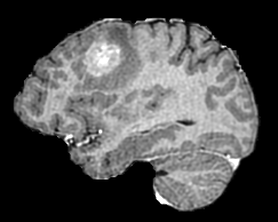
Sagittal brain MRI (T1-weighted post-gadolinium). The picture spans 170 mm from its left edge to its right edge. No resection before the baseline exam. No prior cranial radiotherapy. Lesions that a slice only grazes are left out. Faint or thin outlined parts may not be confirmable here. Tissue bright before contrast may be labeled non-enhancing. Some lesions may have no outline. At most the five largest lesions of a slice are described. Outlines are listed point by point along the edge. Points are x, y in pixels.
- In the left frontal lobe there is an enhancing lesion, 26 × 22 mm. Location in the picture: outline (100, 37) (119, 45) (122, 61) (110, 74) (94, 78) (82, 62) (90, 44).